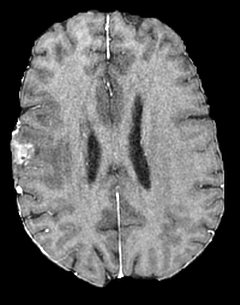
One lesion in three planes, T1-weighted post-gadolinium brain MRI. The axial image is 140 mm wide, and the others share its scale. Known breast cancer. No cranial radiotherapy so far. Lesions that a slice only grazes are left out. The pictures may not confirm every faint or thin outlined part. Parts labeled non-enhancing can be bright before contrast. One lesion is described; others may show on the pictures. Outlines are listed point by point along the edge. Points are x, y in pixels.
Axial: 12 mm long and up to 4 mm thick, outline 30,145 34,147 34,151 30,159 25,161 24,163 22,163 21,162 22,159 24,158 24,156 26,154 26,151 30,149.
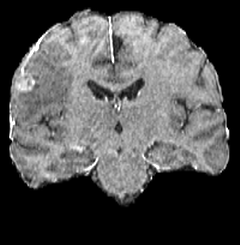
Coronal: 8 × 6 mm, outline 26,78 32,78 35,81 35,85 32,88 32,90 27,90.
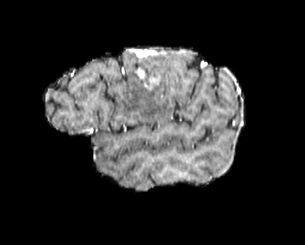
Sagittal: 9 × 7 mm, outline 148,78 158,78 158,85 156,85 152,90 147,89 145,86.
Findings: There is enhancement along the surgical cavity in the right frontoparietal region. It extends over 12 mm in the axial plane and 9 mm in height; volume 0.14 mL.